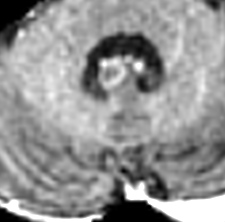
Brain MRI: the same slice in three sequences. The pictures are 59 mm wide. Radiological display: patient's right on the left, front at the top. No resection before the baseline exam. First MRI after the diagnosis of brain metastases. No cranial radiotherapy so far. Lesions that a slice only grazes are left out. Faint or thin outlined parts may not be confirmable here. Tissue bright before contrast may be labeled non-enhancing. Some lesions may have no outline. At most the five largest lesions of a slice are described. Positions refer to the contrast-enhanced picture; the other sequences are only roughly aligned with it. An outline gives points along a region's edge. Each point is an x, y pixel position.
Contrast-enhanced T1-weighted image.
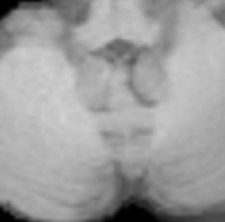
Pre-contrast T1-weighted image.
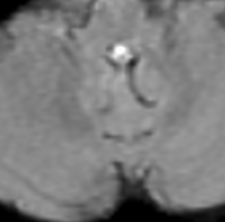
FLAIR image.
There is an enhancing lesion in the cerebellum near the midline, measuring 10 × 9 mm. Its center does not enhance. Position: outline 116,55 130,59 125,66 129,73 105,90 98,81 98,59.